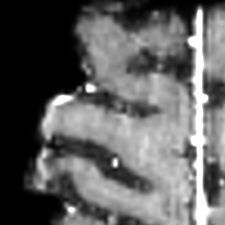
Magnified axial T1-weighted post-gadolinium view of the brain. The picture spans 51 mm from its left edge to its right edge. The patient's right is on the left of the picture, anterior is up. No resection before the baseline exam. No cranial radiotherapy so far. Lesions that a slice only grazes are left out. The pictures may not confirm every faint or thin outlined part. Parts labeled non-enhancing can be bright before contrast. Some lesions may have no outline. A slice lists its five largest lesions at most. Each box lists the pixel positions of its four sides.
Findings: In the right frontal lobe there is an enhancing metastasis, 2 mm. Position: box left=120, top=114, right=130, bottom=124. A faint lesion, 2 mm, lies in the right frontal lobe. Location in the picture: box left=150, top=96, right=158, bottom=103.
Impression: Multiple brain metastases.